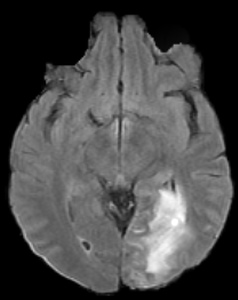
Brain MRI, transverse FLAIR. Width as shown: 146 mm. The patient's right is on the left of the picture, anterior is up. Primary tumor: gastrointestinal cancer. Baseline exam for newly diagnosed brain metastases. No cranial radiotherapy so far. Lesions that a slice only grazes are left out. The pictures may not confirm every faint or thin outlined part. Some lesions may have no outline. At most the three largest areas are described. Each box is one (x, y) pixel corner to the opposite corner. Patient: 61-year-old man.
- Edema of 60 × 36 mm is seen at this level, with no outlined lesion in it. Extent of the bright signal: box (131, 185) to (193, 281).
- An area of bright signal 11 × 7 mm across, edema or treatment change, touches no outlined lesion on this slice. Extent of the bright signal: box (130, 270) to (147, 284).